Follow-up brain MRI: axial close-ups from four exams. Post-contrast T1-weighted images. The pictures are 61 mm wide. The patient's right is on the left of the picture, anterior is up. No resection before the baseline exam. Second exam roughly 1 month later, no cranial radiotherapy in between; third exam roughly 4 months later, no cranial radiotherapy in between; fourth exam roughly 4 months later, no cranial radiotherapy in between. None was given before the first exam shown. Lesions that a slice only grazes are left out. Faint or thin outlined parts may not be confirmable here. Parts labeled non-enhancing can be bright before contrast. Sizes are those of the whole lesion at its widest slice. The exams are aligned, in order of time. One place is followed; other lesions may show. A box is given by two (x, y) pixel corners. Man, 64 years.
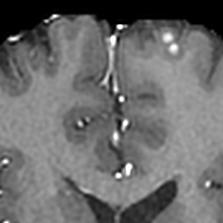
First exam: 7 × 4 mm, 0.06 mL, box (163, 33)-(178, 56).
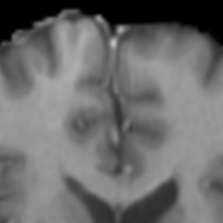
Second exam: no lesion outlined at this place.
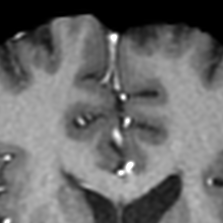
Third exam: no lesion outlined at this place.
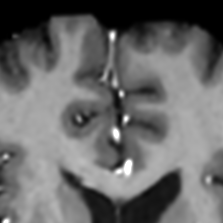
Fourth exam: no lesion outlined at this place.
The images follow a lesion in the left frontal lobe. On the second exam, it is not outlined any more (7 mm before). On the third exam, it still has no outline. On the fourth exam, it still has no outline.